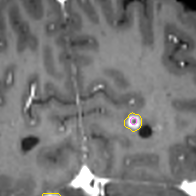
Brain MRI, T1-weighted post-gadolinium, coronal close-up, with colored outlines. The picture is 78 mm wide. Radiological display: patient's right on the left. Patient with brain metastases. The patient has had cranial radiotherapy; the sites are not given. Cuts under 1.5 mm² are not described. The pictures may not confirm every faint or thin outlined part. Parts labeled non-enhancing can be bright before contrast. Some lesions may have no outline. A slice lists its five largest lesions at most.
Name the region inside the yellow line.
In the right cerebellar hemisphere there is a metastasis, 7 × 1 mm in the part shown. An enhancing nodule in the left occipital lobe measures 7 × 7 mm. A non-enhancing core lies within it.
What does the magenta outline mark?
The non-enhancing core, 3 mm.